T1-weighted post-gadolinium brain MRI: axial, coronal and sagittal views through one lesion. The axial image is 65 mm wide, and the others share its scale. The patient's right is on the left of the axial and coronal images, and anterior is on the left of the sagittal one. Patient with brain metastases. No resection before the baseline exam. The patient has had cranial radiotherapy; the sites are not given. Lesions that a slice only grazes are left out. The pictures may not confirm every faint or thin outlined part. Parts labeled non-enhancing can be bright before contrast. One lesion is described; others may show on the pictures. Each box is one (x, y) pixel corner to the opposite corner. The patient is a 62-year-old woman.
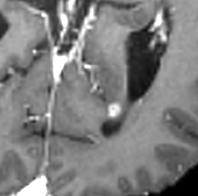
Axial: 6 × 5 mm, box (107, 101) to (121, 116).
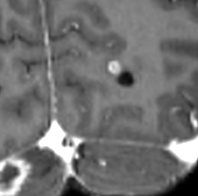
Coronal: 6 × 5 mm, box (107, 59) to (121, 76).
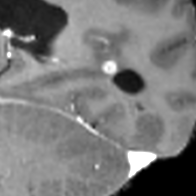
Sagittal: 6 × 6 mm, box (101, 59) to (116, 76).
- There is an enhancing lesion in the left occipital lobe.
- It measures 6 × 5 mm in the axial plane and 6 mm in total height, with a volume of 0.07 mL.